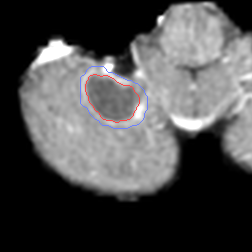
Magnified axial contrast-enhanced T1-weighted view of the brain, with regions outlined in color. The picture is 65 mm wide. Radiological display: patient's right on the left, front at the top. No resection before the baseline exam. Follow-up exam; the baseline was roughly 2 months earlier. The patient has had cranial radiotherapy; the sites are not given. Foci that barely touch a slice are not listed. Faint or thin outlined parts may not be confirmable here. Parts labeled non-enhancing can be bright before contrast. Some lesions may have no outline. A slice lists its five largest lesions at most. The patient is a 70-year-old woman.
Blue: tumor; red: non-enhancing core.
Findings: There is a largely non-enhancing lesion in the right cerebellar hemisphere, measuring 19 × 14 mm.